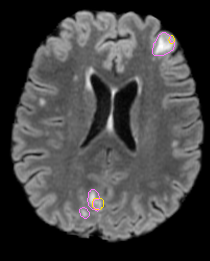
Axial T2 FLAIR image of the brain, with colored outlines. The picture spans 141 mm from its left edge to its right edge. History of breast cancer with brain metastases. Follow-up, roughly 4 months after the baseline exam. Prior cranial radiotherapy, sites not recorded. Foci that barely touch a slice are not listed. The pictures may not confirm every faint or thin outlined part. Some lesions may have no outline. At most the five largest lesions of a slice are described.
Yellow: tumor; magenta: FLAIR-bright signal (edema or treatment change).
{"lesions on this slice": 2, "lesion 1": "lesion in the paramedian parieto-occipital region, 8 × 8 mm, edema 15 × 8 mm beside it", "lesion 2": "lesion in the left frontal lobe, 5 mm, edema 17 × 13 mm"}